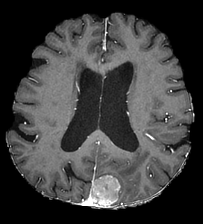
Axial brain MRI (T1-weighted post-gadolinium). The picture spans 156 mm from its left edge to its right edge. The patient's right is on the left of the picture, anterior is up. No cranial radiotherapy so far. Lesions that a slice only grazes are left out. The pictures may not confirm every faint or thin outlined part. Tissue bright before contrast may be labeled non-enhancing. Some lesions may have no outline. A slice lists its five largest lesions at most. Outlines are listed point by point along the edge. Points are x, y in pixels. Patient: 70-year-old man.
- There is an enhancing metastasis in the left parieto-occipital region, measuring 27 × 25 mm. Location in the picture: outline (103, 175) (113, 175) (121, 186) (118, 202) (111, 208) (99, 207) (90, 199) (92, 182).